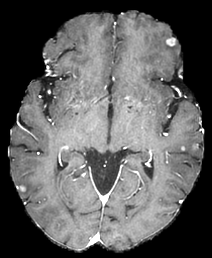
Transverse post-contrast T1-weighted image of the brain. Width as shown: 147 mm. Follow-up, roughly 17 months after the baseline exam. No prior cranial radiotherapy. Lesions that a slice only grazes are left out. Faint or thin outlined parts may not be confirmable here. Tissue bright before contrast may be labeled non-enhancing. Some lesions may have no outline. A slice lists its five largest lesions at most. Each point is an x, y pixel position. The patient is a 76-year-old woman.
There is an enhancing metastasis in the right temporal lobe, measuring 6 × 5 mm. In the picture: (22, 188). There is a faint lesion in the right temporal lobe, measuring 2 mm. In the picture: (23, 136). In the left frontal lobe there is an enhancing nodule, 8 × 7 mm. Location in the picture: (171, 41). An enhancing metastasis, 4 mm, lies in the left temporal lobe. Location in the picture: (182, 147). An enhancing lesion, 5 × 4 mm, lies in the left temporal lobe. Position: (196, 146).